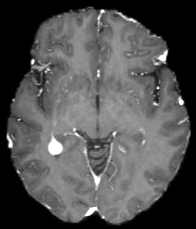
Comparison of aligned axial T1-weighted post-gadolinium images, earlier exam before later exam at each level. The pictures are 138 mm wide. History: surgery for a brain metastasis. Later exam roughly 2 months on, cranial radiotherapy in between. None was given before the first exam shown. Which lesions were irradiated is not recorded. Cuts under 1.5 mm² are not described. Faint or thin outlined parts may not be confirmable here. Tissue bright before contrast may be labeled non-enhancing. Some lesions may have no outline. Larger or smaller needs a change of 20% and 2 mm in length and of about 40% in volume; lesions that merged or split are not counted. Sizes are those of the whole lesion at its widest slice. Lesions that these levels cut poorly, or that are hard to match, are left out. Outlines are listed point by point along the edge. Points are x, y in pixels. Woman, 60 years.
Level 1, earlier: lesion in the right cerebral hemisphere, 13 mm, outline 53,137 62,143 64,147 63,152 55,156 49,152 49,143.
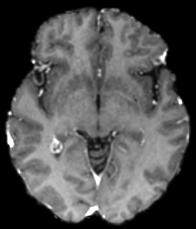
Level 1, later: the lesion in the right cerebral hemisphere measures 11 mm against 13 mm before (volume 0.62 to 0.30 mL), outline 54,139 58,139 60,142 63,143 63,152 62,153 56,154 52,153 52,143 54,141.
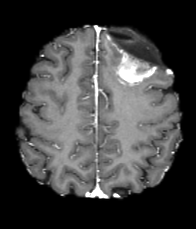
Level 2, earlier: enhancement along the surgical cavity in the left frontal lobe, 28 mm, parts at outline 115,70 117,70 117,75 115,74 and outline 152,67 156,67 157,70 155,71 155,73 153,74 150,78 146,78 145,80 141,83 135,84 133,86 130,85 136,80 140,80 142,77 144,77 145,75 150,71.
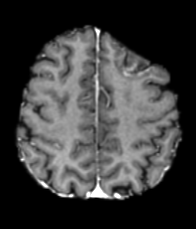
Level 2, later: the enhancing tissue at the cavity margin in the left frontal lobe is smaller: 8 mm, previously 28 mm (volume 1.1 to 0.07 mL), outline 122,71 132,76 130,78 126,78.
Findings: Among the lesions described: one smaller.